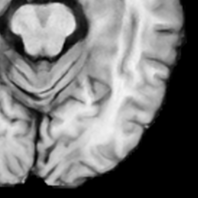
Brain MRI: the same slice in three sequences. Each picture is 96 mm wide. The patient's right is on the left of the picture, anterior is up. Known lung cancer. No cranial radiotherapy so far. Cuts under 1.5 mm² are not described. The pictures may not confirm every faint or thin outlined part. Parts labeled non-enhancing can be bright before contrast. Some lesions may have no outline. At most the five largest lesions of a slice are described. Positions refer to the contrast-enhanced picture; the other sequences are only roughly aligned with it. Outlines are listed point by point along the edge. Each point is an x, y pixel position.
Unenhanced T1-weighted image.
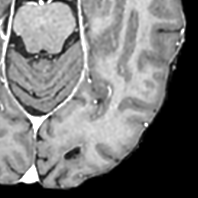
Contrast-enhanced T1-weighted image.
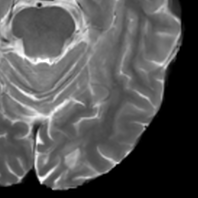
T2-weighted image.
Findings: There is a largely non-enhancing lesion in the left occipital lobe, measuring 12 × 7 mm. Position: outline 76,143 81,143 83,145 83,152 77,159 66,161 62,157 63,151.
Impression: Largely non-enhancing lesion in the left occipital lobe.